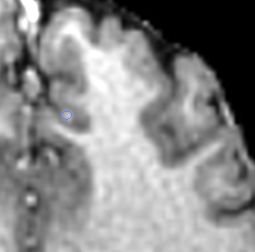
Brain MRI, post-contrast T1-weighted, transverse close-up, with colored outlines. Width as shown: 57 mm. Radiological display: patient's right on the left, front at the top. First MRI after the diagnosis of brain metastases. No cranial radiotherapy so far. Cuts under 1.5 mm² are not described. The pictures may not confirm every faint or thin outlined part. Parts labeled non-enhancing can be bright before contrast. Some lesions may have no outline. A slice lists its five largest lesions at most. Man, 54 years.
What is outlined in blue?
A faint lesion in the paramedian frontal region measures 2 mm.